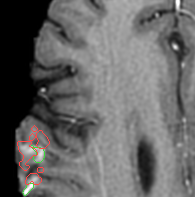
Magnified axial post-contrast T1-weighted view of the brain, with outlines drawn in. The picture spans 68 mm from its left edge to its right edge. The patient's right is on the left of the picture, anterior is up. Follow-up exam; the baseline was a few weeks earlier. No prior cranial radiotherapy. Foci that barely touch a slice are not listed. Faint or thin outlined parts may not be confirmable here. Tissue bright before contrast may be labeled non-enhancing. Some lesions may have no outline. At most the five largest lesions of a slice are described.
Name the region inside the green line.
There is enhancement along the surgical cavity over the right parietal region, measuring 5 mm. There is enhancement along the surgical cavity in the right frontoparietal region, measuring 5 × 4 mm.
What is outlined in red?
Postoperative cavity in the right frontoparietal region, 10 × 7 mm.